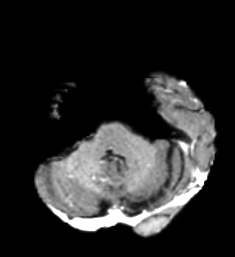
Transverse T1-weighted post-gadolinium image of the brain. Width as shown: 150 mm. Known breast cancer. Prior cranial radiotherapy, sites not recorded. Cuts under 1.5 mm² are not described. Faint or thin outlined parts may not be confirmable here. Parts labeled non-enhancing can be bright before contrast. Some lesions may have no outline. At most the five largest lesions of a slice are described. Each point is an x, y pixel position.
- A resection cavity of 6 × 6 mm lies in the brainstem. Position: (109, 151).
- In the brainstem there is enhancement along the surgical cavity, 3 mm. Its enhancement is faint at this level. Location in the picture: (110, 146).